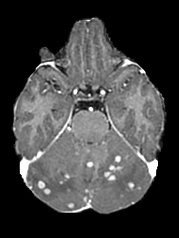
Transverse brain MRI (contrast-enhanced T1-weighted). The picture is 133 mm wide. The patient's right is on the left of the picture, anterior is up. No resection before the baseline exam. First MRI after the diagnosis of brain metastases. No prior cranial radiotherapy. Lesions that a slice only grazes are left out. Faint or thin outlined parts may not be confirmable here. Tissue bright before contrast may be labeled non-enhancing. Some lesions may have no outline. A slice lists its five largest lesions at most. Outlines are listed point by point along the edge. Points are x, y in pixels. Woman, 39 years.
Findings: In the right cerebellar hemisphere there is an enhancing lesion, 13 × 6 mm. In the picture: outline 39,181 45,182 45,187 51,190 50,195 45,195 44,190 38,187. In the right cerebellar hemisphere there is an enhancing metastasis, 11 × 6 mm in two parts. In the picture: parts at outline 60,181 63,181 63,184 60,184 59,183 and outline 66,172 70,173 71,177 69,180 64,181 64,175. An enhancing metastasis in the cerebellum near the midline measures 6 × 5 mm. Location in the picture: outline 88,162 93,162 93,167 87,167. In the left cerebellar hemisphere there is an enhancing metastasis, 21 × 11 mm in two parts. Position: parts at outline 110,166 121,166 122,167 121,171 117,171 114,173 113,172 112,173 116,176 115,181 108,181 104,176 104,173 106,171 110,170 109,170 and outline 117,155 121,156 121,162 119,163 115,162 115,157. An enhancing lesion in the left posterior fossa measures 8 × 6 mm in two parts. Position: parts at outline 126,189 128,189 129,191 126,191 and outline 130,182 133,182 135,185 133,190 129,189 128,183.
Impression: Multiple brain metastases.